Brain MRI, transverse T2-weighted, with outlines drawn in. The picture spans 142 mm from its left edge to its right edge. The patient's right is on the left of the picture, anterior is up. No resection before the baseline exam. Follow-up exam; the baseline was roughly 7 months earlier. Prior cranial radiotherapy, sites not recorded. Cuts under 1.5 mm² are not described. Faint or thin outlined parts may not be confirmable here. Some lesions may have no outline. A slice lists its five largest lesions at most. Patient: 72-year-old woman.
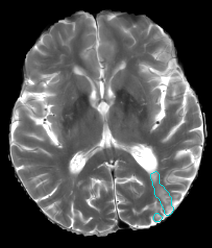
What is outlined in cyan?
T2-bright signal (edema or treatment change), covering 1.9 cm² of this slice.